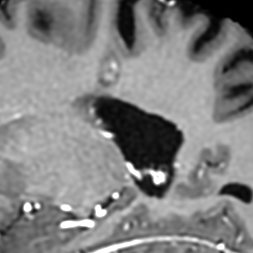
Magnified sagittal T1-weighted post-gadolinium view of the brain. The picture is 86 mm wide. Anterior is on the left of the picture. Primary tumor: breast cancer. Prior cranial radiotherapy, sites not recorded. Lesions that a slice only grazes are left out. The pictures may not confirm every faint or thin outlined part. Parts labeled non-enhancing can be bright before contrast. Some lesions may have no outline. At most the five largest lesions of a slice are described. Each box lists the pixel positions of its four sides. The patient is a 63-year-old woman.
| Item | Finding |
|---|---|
| Lesion 1 | lesion in the left frontoparietal region, 7 × 4 mm, faint; box left=105, top=59, right=119, bottom=80 |